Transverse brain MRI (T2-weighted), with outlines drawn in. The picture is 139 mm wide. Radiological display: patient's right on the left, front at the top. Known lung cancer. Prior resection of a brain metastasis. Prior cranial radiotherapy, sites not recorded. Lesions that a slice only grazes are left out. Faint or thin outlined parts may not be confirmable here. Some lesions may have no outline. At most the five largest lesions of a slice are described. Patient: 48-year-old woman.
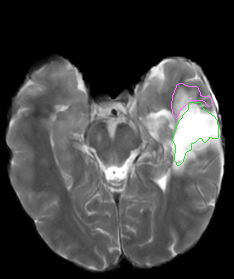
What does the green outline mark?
A resection cavity of 39 × 25 mm lies in the left temporal lobe.
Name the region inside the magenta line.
Edema, covering 2.0 cm² of this slice.